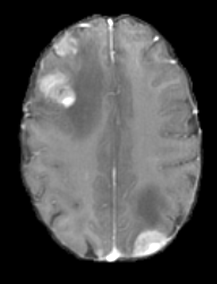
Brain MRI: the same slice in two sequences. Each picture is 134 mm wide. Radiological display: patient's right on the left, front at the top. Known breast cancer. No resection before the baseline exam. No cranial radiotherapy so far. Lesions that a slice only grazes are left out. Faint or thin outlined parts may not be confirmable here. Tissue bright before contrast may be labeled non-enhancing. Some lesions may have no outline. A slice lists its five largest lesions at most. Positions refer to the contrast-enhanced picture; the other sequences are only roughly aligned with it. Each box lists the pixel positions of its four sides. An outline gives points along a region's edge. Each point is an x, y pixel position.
Post-contrast T1-weighted image.
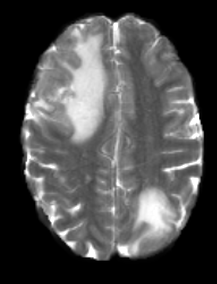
T2-weighted image.
{"lesion 1": "enhancing metastasis in the right frontal lobe, 27 × 20 mm, small non-enhancing parts, edema 71 × 48 mm; outline (55, 71) (68, 74) (69, 82) (76, 92) (76, 102) (69, 108) (47, 100) (38, 90) (39, 78)", "lesion 2": "metastasis in the right frontal lobe, 16 × 14 mm, shared edema; outline (66, 32) (71, 32) (71, 35) (76, 39) (76, 53) (70, 53) (65, 57) (61, 57) (54, 52) (53, 47) (60, 41)", "lesion 3": "lesion in the right frontoparietal region, 7 × 4 mm, faint; outline (85, 170) (88, 170) (88, 180) (87, 181) (83, 180) (83, 175)", "lesion 4": "metastasis in the left parieto-occipital region, 24 × 16 mm, edema 46 × 29 mm; outline (145, 230) (159, 230) (167, 236) (168, 242) (156, 253) (134, 257) (134, 242) (137, 235)", "lesion 5": "lesion in the left frontoparietal region, 8 × 4 mm in two parts, faint, edema 10 × 8 mm; parts at box left=147, top=156, right=151, bottom=162 and box left=153, top=159, right=159, bottom=162"}